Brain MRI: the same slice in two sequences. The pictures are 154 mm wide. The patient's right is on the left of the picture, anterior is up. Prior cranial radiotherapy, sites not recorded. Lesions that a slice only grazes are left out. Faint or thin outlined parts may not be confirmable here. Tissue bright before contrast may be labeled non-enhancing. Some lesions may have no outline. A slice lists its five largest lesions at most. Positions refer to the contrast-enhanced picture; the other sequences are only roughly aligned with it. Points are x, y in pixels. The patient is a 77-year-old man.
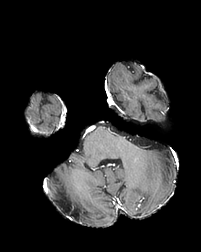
Post-contrast T1-weighted image.
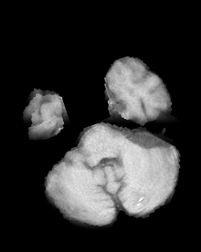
Unenhanced T1-weighted image.
There is a centrally non-enhancing metastasis in the left cerebellar hemisphere, measuring 11 × 4 mm in two parts. It enhances as a rim around a non-enhancing center. In the picture: parts at (138, 205) and (142, 198).